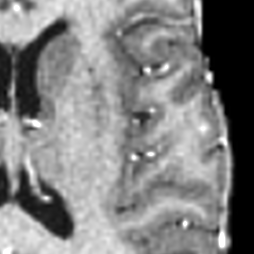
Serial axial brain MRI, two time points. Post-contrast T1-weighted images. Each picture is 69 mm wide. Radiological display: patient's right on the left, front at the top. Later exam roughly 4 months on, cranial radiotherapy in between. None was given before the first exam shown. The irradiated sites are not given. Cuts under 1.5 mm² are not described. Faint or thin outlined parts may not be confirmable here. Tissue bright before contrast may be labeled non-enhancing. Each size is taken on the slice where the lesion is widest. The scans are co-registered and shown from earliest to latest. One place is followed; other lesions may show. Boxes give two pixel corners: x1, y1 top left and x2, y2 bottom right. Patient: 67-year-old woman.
First exam: 4 mm, 0.01 mL, box x1=200 y1=122 x2=209 y2=135.
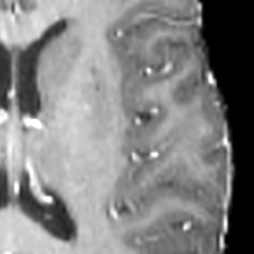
Second exam: 3 mm, 0.005 mL, faint, box x1=200 y1=127 x2=207 y2=135.
Target: a metastasis in the left frontoparietal region. On the second exam, it measures 3 mm against 4 mm before (volume 0.01 to 0.005 mL).